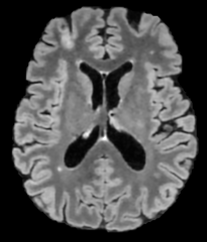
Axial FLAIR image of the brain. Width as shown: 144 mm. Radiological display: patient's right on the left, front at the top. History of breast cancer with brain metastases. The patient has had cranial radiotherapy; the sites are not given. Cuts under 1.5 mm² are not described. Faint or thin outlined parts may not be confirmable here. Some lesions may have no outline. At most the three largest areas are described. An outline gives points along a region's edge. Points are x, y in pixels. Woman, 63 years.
A lesion of 5 mm in the right frontal lobe has surrounding bright signal, in keeping with edema, over 11 × 7 mm. Extent of the bright signal: outline 63,34 66,34 70,37 70,39 67,39 65,41 65,42 66,43 70,43 72,42 74,44 72,48 66,49 62,44 62,42 60,38.